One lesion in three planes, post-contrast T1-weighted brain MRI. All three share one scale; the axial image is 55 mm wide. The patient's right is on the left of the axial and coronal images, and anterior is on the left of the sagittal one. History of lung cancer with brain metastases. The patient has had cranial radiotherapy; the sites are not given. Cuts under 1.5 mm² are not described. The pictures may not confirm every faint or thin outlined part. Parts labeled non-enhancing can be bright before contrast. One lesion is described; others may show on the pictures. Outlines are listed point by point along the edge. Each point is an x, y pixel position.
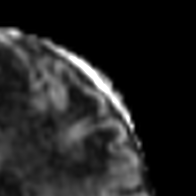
Axial: 32 mm long and up to 4 mm thick, outline (60, 46) (75, 57) (85, 60) (90, 67) (97, 70) (100, 77) (109, 77) (112, 89) (119, 94) (122, 104) (135, 121) (134, 132) (130, 131) (127, 120) (112, 106) (110, 98) (89, 77) (80, 74) (69, 62) (65, 62) (60, 57).
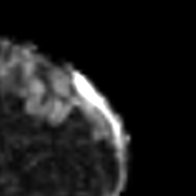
Coronal: 30 mm long and up to 4 mm thick, outline (66, 62) (85, 76) (87, 82) (100, 97) (104, 97) (112, 112) (120, 118) (122, 131) (127, 136) (126, 152) (117, 151) (117, 137) (110, 132) (112, 125) (109, 119) (84, 97) (80, 97) (76, 86) (72, 84) (72, 77) (64, 70).
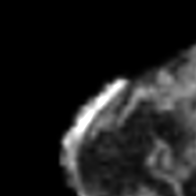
Sagittal: 26 × 7 mm, outline (119, 79) (127, 80) (127, 84) (87, 125) (84, 145) (76, 152) (68, 152) (62, 141) (67, 137) (69, 129) (77, 124) (77, 116) (85, 105) (93, 104) (96, 97) (108, 87) (114, 86).
- There is a plaque-like enhancing deposit over the left frontal region.
- It extends over 32 mm in the axial plane and 25 mm in height; volume 1.3 mL.